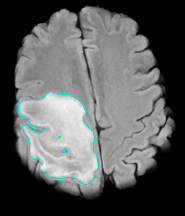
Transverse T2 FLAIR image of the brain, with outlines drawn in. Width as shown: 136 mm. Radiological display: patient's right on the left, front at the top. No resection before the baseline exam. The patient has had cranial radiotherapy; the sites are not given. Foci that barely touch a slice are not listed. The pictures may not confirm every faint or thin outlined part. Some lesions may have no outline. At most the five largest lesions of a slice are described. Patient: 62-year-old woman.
Yellow: tumor; cyan: edema.
There is a metastasis in the right frontoparietal region, measuring 3 mm. Surrounding edema measures 78 × 55 mm on this slice.